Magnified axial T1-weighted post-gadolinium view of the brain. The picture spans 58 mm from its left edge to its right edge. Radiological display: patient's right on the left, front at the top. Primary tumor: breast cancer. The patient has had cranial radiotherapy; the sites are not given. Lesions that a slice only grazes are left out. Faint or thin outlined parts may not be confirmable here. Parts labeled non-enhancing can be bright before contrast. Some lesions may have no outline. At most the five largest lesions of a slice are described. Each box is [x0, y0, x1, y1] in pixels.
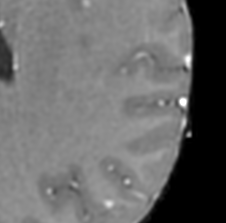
{"lesion 1": "metastasis in the left parietal lobe, 2 mm; box [105, 200, 112, 208]", "lesion 2": "enhancing lesion in the left parietal lobe, 3 mm; box [184, 53, 192, 63]"}